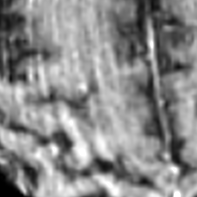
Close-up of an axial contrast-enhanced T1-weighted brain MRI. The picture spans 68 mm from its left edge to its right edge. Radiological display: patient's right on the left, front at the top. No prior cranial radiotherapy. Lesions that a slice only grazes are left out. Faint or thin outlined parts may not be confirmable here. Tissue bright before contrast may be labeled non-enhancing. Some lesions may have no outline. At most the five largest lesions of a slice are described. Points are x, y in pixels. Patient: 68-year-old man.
In the right frontal lobe there is an enhancing metastasis, 4 mm. In the picture: (80, 85).